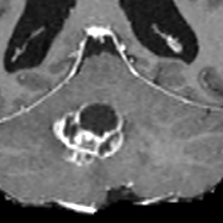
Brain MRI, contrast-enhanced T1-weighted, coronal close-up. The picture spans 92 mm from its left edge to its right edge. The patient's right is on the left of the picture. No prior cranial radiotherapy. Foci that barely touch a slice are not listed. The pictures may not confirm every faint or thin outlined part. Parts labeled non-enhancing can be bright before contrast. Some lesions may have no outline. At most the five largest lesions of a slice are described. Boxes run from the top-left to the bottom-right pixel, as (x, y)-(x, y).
Findings: An enhancing lesion, 31 × 28 mm, lies in the medial cerebellum, mostly on the right. It is partly non-enhancing. In the picture: box (54, 99)-(127, 169).
Impression: Metastasis in the medial cerebellum, mostly on the right.